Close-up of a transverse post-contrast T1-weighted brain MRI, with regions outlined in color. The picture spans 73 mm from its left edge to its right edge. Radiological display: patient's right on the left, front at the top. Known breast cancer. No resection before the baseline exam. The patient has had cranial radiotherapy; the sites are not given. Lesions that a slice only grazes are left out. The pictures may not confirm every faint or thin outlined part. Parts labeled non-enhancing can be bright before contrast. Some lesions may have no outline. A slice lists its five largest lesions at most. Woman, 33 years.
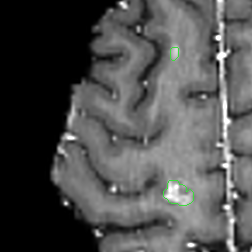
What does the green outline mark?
In the right frontoparietal region there is a metastasis, 9 × 7 mm. There is a metastasis in the right frontal lobe, measuring 4 mm.